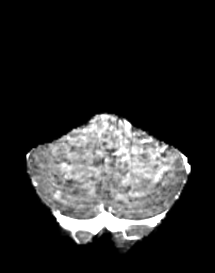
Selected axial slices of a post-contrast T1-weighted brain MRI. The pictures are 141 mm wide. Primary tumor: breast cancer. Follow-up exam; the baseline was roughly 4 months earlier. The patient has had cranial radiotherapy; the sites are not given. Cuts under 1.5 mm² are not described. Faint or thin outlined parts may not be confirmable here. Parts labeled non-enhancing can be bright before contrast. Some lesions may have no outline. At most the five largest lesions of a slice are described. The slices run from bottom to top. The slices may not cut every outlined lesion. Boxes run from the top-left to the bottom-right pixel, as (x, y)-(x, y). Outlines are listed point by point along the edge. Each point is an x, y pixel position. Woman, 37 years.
Slice 1: No lesion marked on this slice.
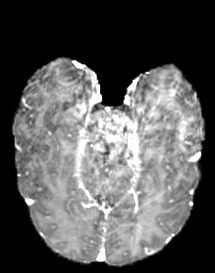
Slice 2: No metastasis is outlined at this level.
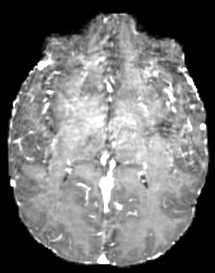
Slice 3: Enhancing metastasis in the left frontal lobe, 7 × 5 mm.
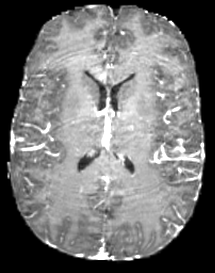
Slice 4: No metastasis recorded here.
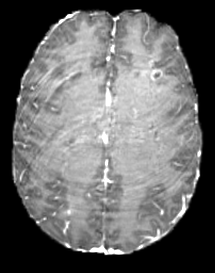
Slice 5: Enhancing metastasis in the left frontal lobe, 10 × 9 mm.
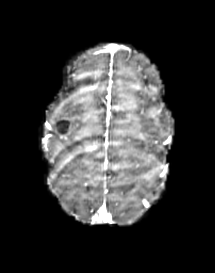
Slice 6: Largely non-enhancing lesion in the right frontal lobe, 16 × 13 mm, box (54, 117)-(73, 140).
Three metastases are outlined on this exam, with a total volume of 1.5 mL. The largest by volume, 16 × 13 mm, is in the right frontal lobe.